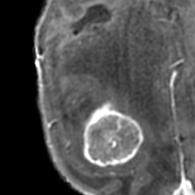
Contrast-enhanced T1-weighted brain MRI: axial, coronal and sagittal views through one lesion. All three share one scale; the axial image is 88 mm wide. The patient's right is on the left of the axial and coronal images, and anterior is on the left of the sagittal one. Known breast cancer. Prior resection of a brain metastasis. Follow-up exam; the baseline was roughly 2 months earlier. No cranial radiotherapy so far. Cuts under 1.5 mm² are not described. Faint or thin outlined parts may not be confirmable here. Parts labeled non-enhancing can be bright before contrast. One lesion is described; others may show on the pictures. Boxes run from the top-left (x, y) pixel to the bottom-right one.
Axial: 34 × 29 mm, box (81, 95) to (143, 170).
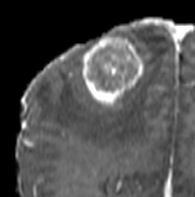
Coronal: 36 × 28 mm, box (81, 31) to (143, 111).
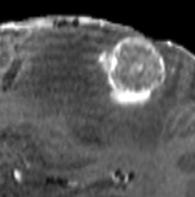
Sagittal: 36 × 34 mm, box (95, 32) to (170, 111).
There is an enhancing metastasis in the right frontoparietal region. Overall size: 34 × 29 mm axially, 36 mm craniocaudally; volume 14 mL.